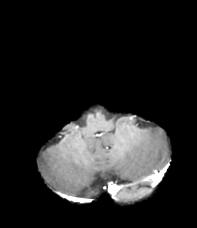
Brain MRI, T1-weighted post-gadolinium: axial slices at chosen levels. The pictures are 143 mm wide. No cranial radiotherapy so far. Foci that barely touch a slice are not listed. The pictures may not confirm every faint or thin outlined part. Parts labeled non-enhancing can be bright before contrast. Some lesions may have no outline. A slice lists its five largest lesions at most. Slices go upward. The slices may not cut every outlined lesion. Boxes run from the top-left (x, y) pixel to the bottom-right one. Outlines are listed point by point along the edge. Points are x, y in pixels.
Slice 1: No metastasis is outlined at this level.
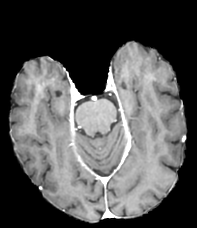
Slice 2: No metastasis is outlined at this level.
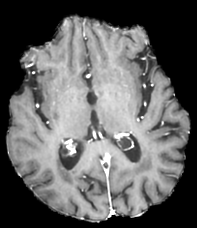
Slice 3: No lesion marked on this slice.
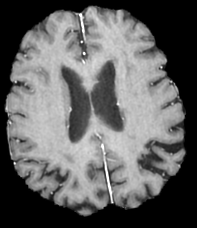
Slice 4: No metastasis recorded here.
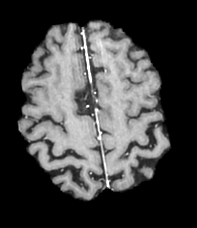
Slice 5: Lesion in the right frontal lobe, 3 mm, box (65, 121) to (68, 124).
Findings: A single metastasis is outlined in the right frontal lobe: 3 mm, 0.008 mL.